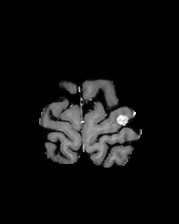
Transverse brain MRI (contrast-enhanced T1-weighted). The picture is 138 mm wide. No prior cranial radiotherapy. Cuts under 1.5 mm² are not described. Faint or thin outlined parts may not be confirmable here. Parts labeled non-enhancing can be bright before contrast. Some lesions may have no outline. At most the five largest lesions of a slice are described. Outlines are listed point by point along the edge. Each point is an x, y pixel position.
- There is an enhancing metastasis in the left frontoparietal region, measuring 10 × 10 mm. In the picture: outline 119,114 127,115 128,117 128,122 125,126 118,125 116,122 116,118.